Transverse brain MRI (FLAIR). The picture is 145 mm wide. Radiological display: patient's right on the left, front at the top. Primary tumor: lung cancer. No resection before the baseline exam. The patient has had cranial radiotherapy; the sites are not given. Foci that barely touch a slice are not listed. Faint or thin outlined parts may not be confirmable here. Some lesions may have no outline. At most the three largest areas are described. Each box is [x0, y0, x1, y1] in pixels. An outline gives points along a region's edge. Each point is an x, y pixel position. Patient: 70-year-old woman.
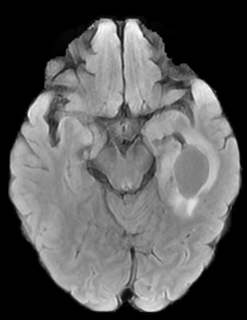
{"edema 1": "39 × 33 mm in the left temporo-insular region; outline 171,155 173,156 169,163 170,183 176,195 183,200 190,200 193,197 195,197 203,188 209,172 209,155 218,163 218,174 216,179 211,188 200,196 192,216 186,216 179,212 176,212 170,202 170,188 165,184 161,184 159,179 159,173 161,171 161,162 166,156", "edema 2": "16 × 8 mm; box [186, 136, 209, 153]"}